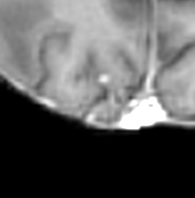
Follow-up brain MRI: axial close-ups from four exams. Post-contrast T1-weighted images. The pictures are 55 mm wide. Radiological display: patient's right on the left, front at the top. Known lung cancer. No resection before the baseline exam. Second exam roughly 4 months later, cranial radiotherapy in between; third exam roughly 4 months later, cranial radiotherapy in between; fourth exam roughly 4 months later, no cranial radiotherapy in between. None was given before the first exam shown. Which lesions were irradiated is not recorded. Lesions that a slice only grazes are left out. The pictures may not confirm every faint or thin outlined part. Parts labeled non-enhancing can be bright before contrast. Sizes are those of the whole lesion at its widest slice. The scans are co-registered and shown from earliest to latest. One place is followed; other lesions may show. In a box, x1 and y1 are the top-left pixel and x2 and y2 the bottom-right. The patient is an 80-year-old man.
First exam: 4 mm, 0.02 mL, box x1=98 y1=74 x2=112 y2=82.
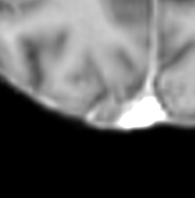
Second exam: no lesion outlined at this place.
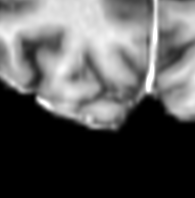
Third exam: no lesion outlined at this place.
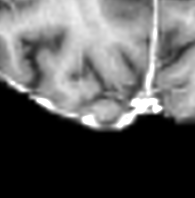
Fourth exam: no lesion outlined at this place.
- Target: a metastasis in the right parieto-occipital region.
- On the second exam, it is not outlined any more (4 mm before).
- On the third exam, it still has no outline.
- On the fourth exam, it still has no outline.